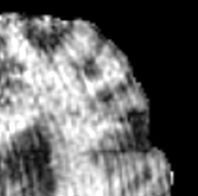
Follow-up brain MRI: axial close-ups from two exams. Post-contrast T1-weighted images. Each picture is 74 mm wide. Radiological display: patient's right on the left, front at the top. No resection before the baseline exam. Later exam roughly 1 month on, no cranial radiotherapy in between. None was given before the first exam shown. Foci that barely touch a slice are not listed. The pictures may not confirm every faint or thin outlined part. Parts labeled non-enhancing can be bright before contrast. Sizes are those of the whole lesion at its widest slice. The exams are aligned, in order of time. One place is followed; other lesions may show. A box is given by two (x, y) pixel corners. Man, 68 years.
First exam: 6 × 5 mm, 0.04 mL, box (103, 66)-(117, 80).
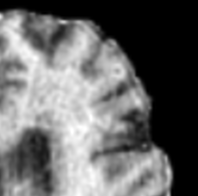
Second exam: 8 × 7 mm, 0.10 mL, box (111, 60)-(128, 81).
The images follow a metastasis in the left frontal lobe. On the second exam, it is larger: 8 mm, previously 6 mm (volume 0.04 to 0.10 mL).